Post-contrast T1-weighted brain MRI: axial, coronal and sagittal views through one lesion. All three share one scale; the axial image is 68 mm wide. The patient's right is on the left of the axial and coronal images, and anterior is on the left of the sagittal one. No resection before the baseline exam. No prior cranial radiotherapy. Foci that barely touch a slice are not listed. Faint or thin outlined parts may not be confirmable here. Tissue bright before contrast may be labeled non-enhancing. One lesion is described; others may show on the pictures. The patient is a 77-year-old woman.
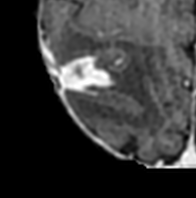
Axial: 20 × 14 mm.
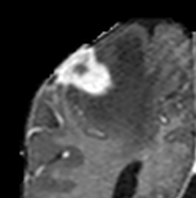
Coronal: 19 × 16 mm.
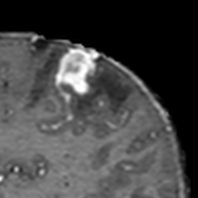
Sagittal: 17 × 15 mm.
Findings: There is an enhancing metastasis in the right parietal lobe. It measures 20 × 14 mm in the axial plane and 17 mm in total height, with a volume of 1.9 mL. The non-enhancing core makes up 5% of its volume.